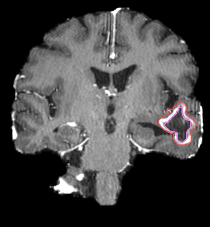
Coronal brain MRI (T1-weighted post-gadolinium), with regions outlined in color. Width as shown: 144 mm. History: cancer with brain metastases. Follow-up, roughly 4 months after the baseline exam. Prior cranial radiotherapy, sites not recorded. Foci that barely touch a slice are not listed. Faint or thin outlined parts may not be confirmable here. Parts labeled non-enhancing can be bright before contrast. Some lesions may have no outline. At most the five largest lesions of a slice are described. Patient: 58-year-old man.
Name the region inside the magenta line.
The non-enhancing core, 24 × 17 mm.
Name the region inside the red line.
Enhancing tissue at the cavity margin in the left temporal lobe measures 29 × 25 mm. It enhances as a rim around a non-enhancing center.